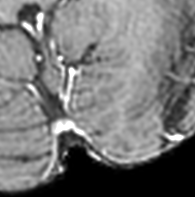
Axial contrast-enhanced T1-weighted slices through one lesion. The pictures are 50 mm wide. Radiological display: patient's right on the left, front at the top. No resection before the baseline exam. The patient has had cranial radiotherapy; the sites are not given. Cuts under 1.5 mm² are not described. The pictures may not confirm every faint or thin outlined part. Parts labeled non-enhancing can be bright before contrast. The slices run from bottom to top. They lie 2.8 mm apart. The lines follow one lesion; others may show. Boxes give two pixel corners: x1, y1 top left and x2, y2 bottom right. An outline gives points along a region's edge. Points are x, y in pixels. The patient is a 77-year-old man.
Slice 1: the lesion has no outline here.
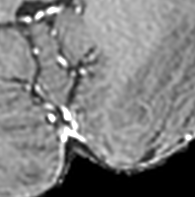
Slice 2: 2 mm, faint, box x1=136 y1=117 x2=143 y2=124.
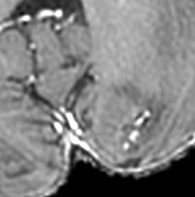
Slice 3: 11 × 3 mm in two parts, parts at box x1=127 y1=130 x2=139 y2=141 and box x1=133 y1=111 x2=149 y2=125.
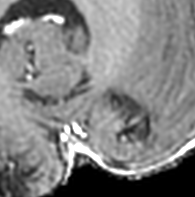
Slice 4: 6 × 2 mm, faint, outline 145,107 147,109 143,114 141,119 135,125 132,125 131,124 133,120 133,115.
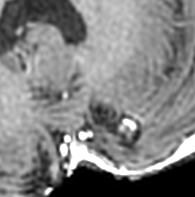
Slice 5: 5 × 4 mm, box x1=119 y1=117 x2=139 y2=131.
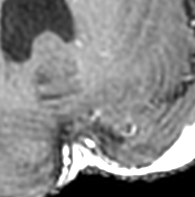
Slice 6: the lesion has no outline here.
{"lesion": "ring-enhancing metastasis in the left cerebellar hemisphere", "size": "11 × 3 mm axial, 13 mm high, 0.14 mL", "non-enhancing core": "44%"}